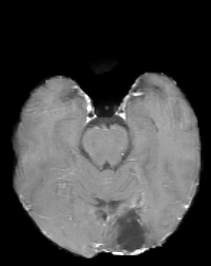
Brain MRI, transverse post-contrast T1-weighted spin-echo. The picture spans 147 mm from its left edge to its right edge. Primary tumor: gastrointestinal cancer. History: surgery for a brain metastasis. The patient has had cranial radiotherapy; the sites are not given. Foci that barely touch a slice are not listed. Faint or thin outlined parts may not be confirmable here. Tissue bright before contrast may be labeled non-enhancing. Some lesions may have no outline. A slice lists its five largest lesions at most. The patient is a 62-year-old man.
- There is a surgical cavity near the tentorium on the left, 32 × 30 mm on this slice.